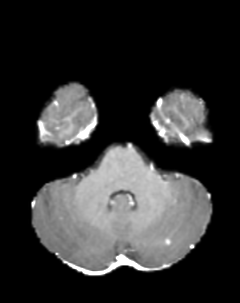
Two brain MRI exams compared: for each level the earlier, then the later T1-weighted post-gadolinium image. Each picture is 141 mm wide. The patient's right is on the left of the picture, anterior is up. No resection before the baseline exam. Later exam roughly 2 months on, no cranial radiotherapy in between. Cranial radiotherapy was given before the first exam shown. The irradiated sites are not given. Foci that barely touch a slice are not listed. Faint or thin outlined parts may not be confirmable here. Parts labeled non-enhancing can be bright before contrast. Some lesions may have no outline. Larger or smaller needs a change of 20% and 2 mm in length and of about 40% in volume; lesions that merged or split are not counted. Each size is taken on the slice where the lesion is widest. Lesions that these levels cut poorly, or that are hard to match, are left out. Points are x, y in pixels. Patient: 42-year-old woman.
Level 1, earlier: lesion in the left cerebellar hemisphere, 5 mm, (166, 240).
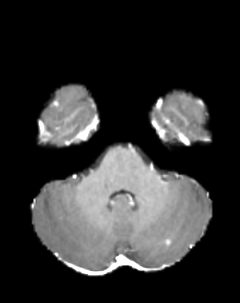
Level 1, later: the lesion in the left cerebellar hemisphere measures about the same, 5 mm, (167, 241).
- Among the lesions described: one stable.